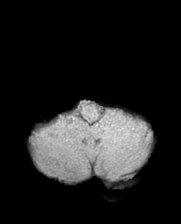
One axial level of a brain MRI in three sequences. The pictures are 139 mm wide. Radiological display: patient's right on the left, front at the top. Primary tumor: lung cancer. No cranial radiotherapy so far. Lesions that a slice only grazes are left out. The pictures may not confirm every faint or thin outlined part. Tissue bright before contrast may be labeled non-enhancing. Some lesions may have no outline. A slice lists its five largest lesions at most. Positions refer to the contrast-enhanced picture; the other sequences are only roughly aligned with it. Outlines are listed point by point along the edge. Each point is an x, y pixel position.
Unenhanced T1-weighted image.
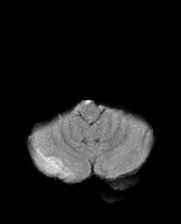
FLAIR image.
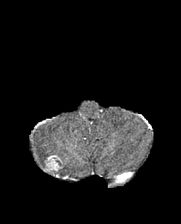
Contrast-enhanced T1-weighted image.
- In the right cerebellar hemisphere there is an enhancing lesion, 17 × 14 mm. It has a non-enhancing center. Bright T2/FLAIR signal (edema) of 24 × 18 mm surrounds it. Location in the picture: outline (49, 155) (58, 155) (63, 160) (63, 168) (58, 172) (48, 173) (44, 171) (46, 167) (45, 160).